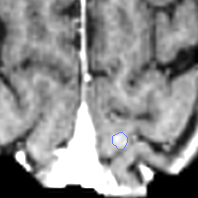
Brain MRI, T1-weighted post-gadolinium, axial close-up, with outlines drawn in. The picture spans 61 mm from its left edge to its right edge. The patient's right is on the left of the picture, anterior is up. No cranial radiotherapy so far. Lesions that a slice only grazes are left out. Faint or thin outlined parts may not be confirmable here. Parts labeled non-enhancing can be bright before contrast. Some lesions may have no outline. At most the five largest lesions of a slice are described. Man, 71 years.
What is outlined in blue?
An enhancing metastasis, 5 × 5 mm, lies in the left frontoparietal region.